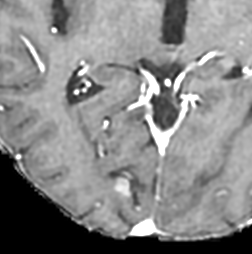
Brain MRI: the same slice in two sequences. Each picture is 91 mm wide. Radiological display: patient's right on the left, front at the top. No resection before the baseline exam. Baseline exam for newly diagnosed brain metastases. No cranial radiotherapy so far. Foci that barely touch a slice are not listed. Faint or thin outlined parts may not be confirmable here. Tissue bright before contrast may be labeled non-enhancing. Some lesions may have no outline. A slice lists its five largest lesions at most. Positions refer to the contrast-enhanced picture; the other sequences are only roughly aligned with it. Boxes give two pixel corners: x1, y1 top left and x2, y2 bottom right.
Post-contrast T1-weighted image.
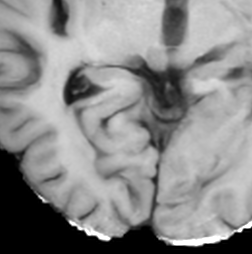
Unenhanced T1-weighted image.
In the right occipital lobe there is an enhancing lesion, 9 × 7 mm. In the picture: box x1=113 y1=178 x2=131 y2=197.